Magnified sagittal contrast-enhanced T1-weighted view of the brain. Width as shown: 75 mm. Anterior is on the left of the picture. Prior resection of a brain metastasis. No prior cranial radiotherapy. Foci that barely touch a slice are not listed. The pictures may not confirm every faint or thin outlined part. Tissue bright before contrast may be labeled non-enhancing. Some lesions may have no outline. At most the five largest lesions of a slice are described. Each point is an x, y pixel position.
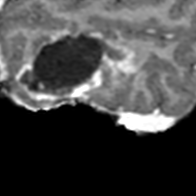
There is a surgical cavity in the left temporal lobe, 40 × 22 mm on this slice. Position: (59, 66). There is enhancing tissue at the cavity margin in the left temporal lobe, measuring 48 × 24 mm in six parts. Location in the picture: largest parts at (40, 96) and (82, 91) and (125, 65). There is enhancement along the surgical cavity in the left cerebral hemisphere, measuring 8 × 3 mm. Position: (57, 36).